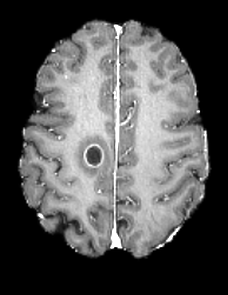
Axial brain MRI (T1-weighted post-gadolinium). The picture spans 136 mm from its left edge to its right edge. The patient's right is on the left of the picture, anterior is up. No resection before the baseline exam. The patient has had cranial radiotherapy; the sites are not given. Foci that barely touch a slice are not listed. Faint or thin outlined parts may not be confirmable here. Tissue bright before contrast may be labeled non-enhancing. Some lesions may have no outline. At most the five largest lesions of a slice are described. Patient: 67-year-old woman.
Two lesions are outlined on this slice. In the right frontal lobe there is an enhancing nodule, 2 mm. There is a ring-enhancing lesion in the right frontoparietal region, measuring 16 × 14 mm. It enhances as a rim around a non-enhancing center.